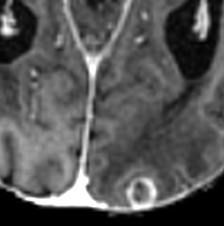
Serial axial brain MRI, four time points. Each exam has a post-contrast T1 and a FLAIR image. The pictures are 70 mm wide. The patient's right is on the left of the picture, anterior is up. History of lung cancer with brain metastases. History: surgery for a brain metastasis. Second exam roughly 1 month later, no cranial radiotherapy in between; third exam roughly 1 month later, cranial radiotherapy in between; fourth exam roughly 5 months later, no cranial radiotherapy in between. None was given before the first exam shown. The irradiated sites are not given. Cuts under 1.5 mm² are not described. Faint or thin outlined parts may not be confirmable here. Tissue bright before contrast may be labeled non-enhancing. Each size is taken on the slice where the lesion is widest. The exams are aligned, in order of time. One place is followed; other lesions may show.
First exam: 13 × 12 mm, 0.83 mL.
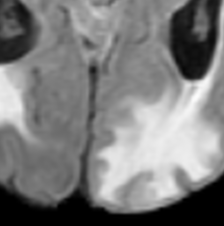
First exam, FLAIR: edema 54 × 36 mm at this level, 32 mL in all.
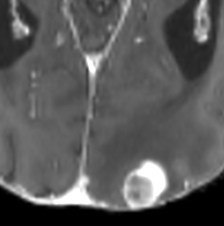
Second exam: 18 × 14 mm, 2.1 mL.
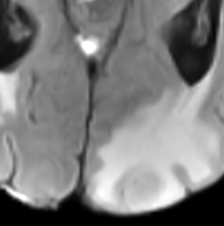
Second exam, FLAIR: edema 51 × 34 mm at this level, 30 mL in all.
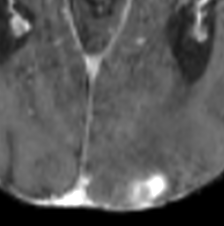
Third exam: 15 × 11 mm, 1.1 mL.
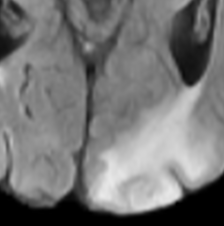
Third exam, FLAIR: edema 49 × 30 mm at this level, 20 mL in all.
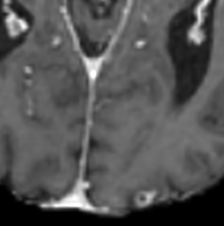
Fourth exam: 9 × 6 mm, 0.12 mL.
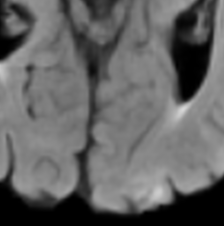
Fourth exam, FLAIR: edema 10 × 7 mm at this level, 0.64 mL in all.
- A metastasis in the left parieto-occipital region is followed.
- On the second exam, it has grown from 13 to 18 mm (volume 0.83 to 2.1 mL).
- On the third exam, it measures 15 mm, previously 18 mm (volume 2.1 to 1.1 mL).
- On the fourth exam, it has shrunk from 15 to 9 mm (volume 1.1 to 0.12 mL).
- Over the same time the edema decreased from 32 to 0.64 mL.